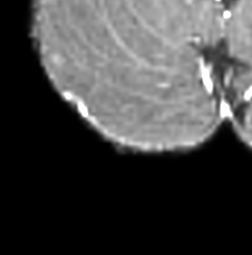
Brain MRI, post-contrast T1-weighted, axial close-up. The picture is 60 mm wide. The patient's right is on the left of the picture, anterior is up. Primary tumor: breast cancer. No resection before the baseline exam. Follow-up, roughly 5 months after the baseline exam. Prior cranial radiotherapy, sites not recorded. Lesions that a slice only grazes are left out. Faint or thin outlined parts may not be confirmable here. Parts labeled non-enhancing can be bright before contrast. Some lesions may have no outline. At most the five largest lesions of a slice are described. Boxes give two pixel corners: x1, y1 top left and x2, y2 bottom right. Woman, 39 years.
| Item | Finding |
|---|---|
| Lesion 1 | poorly enhancing lesion in the right cerebellar hemisphere, 4 mm; box x1=49 y1=54 x2=66 y2=66 |